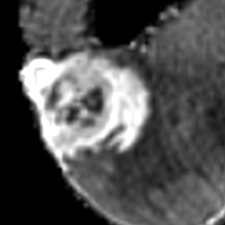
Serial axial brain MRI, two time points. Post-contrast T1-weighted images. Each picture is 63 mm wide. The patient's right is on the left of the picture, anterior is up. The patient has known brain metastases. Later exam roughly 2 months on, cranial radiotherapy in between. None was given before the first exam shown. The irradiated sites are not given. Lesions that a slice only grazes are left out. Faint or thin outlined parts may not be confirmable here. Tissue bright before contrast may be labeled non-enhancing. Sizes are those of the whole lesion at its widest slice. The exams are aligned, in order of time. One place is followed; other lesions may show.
First exam: 33 × 28 mm, 11 mL.
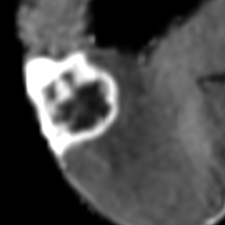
Second exam: 29 × 24 mm, 7.8 mL.
The images follow a metastasis near the tentorium on the right. On the second exam, it measures 29 mm, previously 33 mm (volume 11 to 7.8 mL).